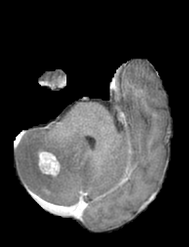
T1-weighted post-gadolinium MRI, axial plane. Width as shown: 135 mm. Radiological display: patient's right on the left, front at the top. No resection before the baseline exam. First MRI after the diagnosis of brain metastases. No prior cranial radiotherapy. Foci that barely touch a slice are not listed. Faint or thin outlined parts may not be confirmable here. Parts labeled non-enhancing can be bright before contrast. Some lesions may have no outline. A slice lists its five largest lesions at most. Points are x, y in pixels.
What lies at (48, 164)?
An enhancing mass, 22 × 16 mm, lies in the right cerebellar hemisphere.